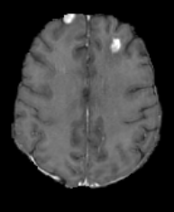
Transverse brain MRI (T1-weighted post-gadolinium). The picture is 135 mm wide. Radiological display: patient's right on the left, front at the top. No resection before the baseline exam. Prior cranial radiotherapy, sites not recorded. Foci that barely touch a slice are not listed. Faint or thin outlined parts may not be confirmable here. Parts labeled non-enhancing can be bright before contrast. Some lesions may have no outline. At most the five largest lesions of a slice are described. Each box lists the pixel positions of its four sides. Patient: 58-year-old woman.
Two lesions are outlined on this slice. An enhancing metastasis, 12 × 9 mm, lies in the right frontal lobe. Position: box left=63, top=14, right=76, bottom=25. There is a metastasis in the left frontal lobe, measuring 13 × 10 mm. Position: box left=109, top=38, right=122, bottom=54.